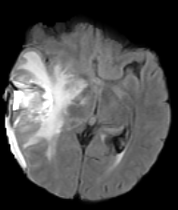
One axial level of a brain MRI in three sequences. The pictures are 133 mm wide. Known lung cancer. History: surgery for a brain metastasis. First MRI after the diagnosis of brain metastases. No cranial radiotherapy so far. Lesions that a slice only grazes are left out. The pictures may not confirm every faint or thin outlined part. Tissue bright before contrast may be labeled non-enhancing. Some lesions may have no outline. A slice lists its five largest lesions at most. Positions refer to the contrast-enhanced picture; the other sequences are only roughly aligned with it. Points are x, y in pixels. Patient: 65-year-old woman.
FLAIR image.
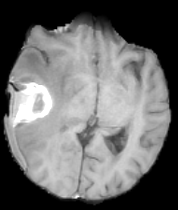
Unenhanced T1-weighted image.
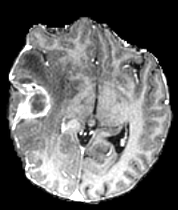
Contrast-enhanced T1-weighted image.
Postoperative cavity in the right cerebral hemisphere, 37 × 32 mm. T2/FLAIR-bright signal of 84 × 61 mm, edema or treatment change, borders it. Position: (30, 101). There is an enhancing nodule on the right, measuring 12 × 7 mm. The bright signal around the cavity reaches it. In the picture: (73, 123).